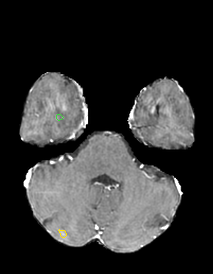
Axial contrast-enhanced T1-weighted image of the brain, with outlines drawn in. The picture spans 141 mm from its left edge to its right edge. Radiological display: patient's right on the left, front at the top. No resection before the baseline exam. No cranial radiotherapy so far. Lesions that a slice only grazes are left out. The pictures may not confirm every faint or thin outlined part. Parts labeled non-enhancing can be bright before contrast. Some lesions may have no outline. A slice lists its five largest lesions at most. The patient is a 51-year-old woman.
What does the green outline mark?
The non-enhancing core, 4 mm.
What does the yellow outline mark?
There is a lesion in the right temporal lobe, measuring 4 mm. In the right cerebellar hemisphere there is a poorly enhancing lesion, 6 × 4 mm.